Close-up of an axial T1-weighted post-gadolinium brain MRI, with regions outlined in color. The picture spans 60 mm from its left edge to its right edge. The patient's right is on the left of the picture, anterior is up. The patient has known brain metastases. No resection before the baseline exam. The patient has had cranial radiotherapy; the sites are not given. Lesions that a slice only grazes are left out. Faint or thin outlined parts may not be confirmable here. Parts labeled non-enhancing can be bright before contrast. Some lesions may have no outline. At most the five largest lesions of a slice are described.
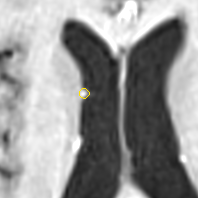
Yellow: tumor.
- A metastasis, 3 mm, lies in the right deep gray matter.